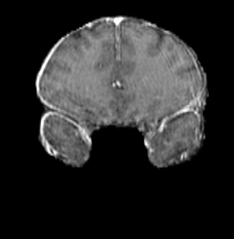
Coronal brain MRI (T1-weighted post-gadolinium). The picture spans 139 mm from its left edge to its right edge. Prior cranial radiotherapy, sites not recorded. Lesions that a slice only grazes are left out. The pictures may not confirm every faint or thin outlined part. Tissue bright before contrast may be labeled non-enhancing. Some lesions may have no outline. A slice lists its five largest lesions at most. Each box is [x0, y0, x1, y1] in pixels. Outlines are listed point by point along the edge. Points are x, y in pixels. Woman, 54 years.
{"lesion 1": "sheet-like enhancing lesion over the right cerebral hemisphere, 86 mm from end to end in three parts; parts at outline 66,35 68,38 57,47 59,48 46,66 45,73 40,79 39,86 41,95 51,105 58,107 58,113 46,119 45,132 46,139 51,146 61,153 61,159 58,159 46,151 43,146 44,143 41,141 42,138 39,137 41,117 51,110 38,97 35,83 38,73 52,47 and box [70, 31, 76, 34] and outline 96,20 97,22 93,24 92,26 88,26 85,27 84,29 79,30 79,27 85,26 87,23", "lesion 2": "plaque-like enhancing deposit over the left cerebral hemisphere, 13 mm long and up to 3 mm thick, faint; outline 189,51 192,51 192,55 193,57 196,59 198,59 197,63 198,64 198,68 199,71 196,71 195,70 195,67 192,62 192,60 190,58"}